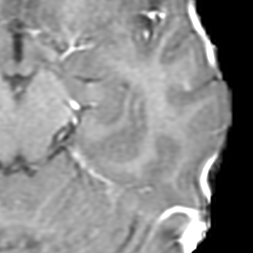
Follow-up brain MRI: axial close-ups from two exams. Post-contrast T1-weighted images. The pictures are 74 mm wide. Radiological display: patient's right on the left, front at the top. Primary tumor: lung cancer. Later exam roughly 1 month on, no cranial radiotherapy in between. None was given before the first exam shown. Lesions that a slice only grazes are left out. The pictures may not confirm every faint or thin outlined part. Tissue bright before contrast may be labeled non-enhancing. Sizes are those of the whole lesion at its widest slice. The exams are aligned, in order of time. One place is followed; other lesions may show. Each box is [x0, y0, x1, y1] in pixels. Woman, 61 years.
First exam: 4 mm, 0.02 mL, faint, box [179, 79, 191, 91].
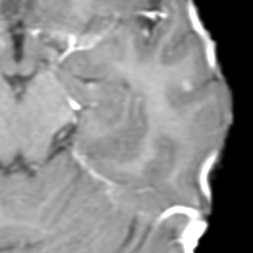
Second exam: 4 mm, 0.04 mL, box [182, 79, 191, 91].
- Target: a metastasis in the left temporal lobe.
- On the second exam, it measures 4 mm, previously 4 mm (volume 0.02 to 0.04 mL).